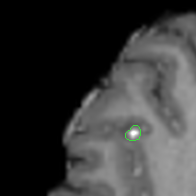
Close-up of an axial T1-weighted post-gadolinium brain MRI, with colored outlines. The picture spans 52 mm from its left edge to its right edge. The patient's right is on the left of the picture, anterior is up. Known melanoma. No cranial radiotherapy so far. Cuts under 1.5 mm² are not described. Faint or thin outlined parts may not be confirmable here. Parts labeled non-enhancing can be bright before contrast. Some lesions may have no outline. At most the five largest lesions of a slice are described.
Green: tumor.
There is a metastasis in the right frontal lobe, measuring 4 mm.